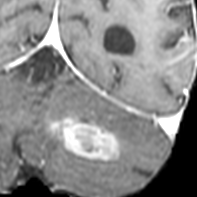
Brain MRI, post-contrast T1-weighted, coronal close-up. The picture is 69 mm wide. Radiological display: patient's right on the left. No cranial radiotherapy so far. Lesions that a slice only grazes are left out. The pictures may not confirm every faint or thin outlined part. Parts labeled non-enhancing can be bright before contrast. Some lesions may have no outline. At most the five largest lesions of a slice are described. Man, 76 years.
Findings: There is a lesion in the left cerebellar hemisphere, measuring 28 × 18 mm. It has a part labeled non-enhancing.
Impression: Lesion in the left cerebellar hemisphere.